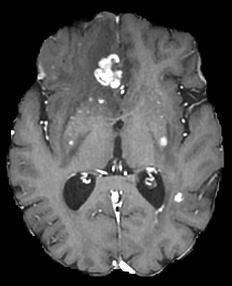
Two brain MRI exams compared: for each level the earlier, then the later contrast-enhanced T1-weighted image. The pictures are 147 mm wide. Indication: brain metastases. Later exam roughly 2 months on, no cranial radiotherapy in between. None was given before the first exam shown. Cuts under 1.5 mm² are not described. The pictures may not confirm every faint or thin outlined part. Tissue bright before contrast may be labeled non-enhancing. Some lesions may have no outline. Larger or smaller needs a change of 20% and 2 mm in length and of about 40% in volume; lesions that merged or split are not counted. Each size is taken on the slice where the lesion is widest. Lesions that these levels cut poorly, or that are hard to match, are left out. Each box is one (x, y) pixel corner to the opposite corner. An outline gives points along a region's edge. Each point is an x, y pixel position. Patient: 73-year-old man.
Level 1, earlier: lesion in the right cerebral hemisphere, 25 mm, outline 110,54 117,54 120,59 118,70 122,71 121,84 117,88 112,88 109,85 102,85 94,75 96,69 103,69 99,66 99,61 107,58.
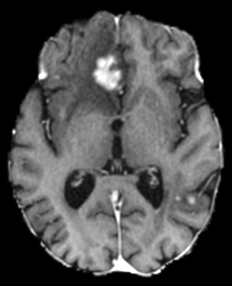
Level 1, later: the lesion in the right cerebral hemisphere measures 25 mm against 25 mm before (volume 2.3 to 2.9 mL), outline 109,54 115,57 116,66 123,72 114,92 105,90 93,79 97,60.
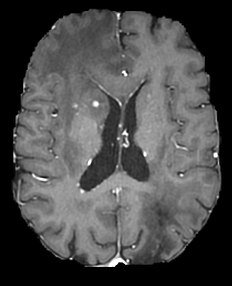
Level 2, earlier: lesion in the right parietal lobe, 3 mm, parts at box (80, 190) to (84, 193) and box (77, 184) to (80, 186); lesion in the left deep gray matter, 4 mm, faint, box (147, 95) to (152, 100).
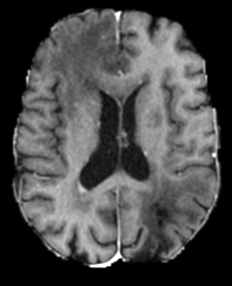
Level 2, later: the lesion in the right parietal lobe has a volume of 0.15 mL, previously 0.01 mL, outline 79,181 82,185 84,186 84,187 87,190 88,190 88,192 87,193 85,193 84,195 81,195 79,192; the lesion in the left deep gray matter is not outlined any more (4 mm before).
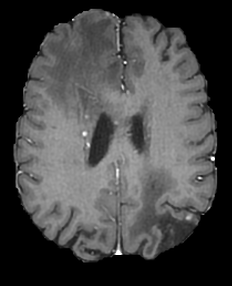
Level 3, earlier: lesion in the right cerebral hemisphere, 4 mm, box (82, 132) to (88, 136).
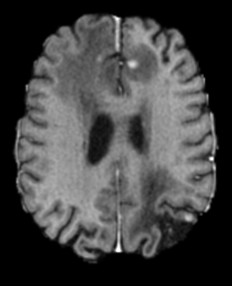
Level 3, later: the lesion in the left frontal lobe is new, measuring 7 mm, outline 130,59 137,60 139,65 135,68 129,68 127,62; the lesion in the right cerebral hemisphere has no outline now; it measured 4 mm; the lesion in the right frontal lobe is new, measuring 4 mm, box (97, 56) to (102, 61).
Findings: Among the lesions described: two new and two no longer outlined.